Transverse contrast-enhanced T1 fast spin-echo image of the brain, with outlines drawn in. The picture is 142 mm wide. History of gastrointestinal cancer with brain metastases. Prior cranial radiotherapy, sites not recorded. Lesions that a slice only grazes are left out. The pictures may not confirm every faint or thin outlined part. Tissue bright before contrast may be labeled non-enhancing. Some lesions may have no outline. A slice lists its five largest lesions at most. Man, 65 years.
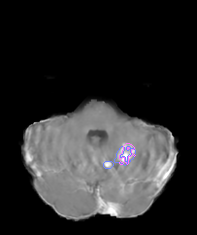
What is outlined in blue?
Enhancing tissue at the cavity margin, 7 × 5 mm, lies in the left medial cerebellum. There is enhancement along the surgical cavity in the left posterior fossa, measuring 17 × 13 mm in three parts.
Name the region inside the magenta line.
A resection cavity of 14 × 10 mm lies in the left cerebellar hemisphere.